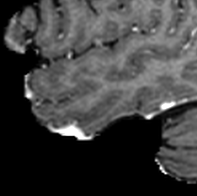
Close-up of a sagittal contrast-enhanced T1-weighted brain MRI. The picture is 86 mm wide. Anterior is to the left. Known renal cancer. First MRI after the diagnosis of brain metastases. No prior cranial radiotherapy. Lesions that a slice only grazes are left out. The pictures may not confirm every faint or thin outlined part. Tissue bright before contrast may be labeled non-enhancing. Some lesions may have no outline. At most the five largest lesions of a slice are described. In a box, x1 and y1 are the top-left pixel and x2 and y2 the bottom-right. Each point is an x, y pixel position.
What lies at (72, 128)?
Over the left temporal region there is a thin, surface-based enhancing metastasis, 19 mm long and up to 6 mm thick.
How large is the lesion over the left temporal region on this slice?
About 19 mm long and up to 6 mm thick.